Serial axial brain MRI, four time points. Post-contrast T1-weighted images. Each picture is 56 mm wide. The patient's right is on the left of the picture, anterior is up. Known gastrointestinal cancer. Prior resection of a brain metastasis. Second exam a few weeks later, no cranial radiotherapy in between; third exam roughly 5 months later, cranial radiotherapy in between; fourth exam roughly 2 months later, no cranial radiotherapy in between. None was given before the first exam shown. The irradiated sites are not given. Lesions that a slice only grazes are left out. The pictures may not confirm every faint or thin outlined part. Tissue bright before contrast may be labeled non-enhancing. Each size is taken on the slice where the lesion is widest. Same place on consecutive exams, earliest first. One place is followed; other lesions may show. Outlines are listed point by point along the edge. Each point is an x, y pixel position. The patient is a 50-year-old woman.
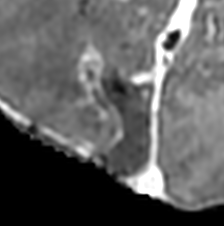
First exam: 6 × 4 mm, 0.03 mL, outline (141, 69) (151, 70) (154, 78) (147, 84) (133, 84) (132, 76).
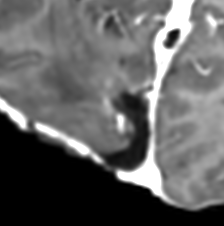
Second exam: no lesion outlined at this place.
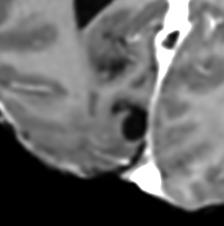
Third exam: no lesion outlined at this place.
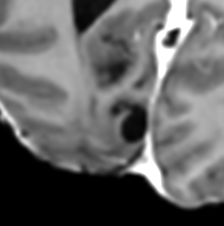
Fourth exam: no lesion outlined at this place.
Target: enhancing tissue at the cavity margin in the right parieto-occipital region. On the second exam, it is no longer outlined (previously 6 mm). On the third exam, it still has no outline. On the fourth exam, it still has no outline.